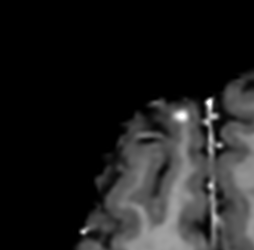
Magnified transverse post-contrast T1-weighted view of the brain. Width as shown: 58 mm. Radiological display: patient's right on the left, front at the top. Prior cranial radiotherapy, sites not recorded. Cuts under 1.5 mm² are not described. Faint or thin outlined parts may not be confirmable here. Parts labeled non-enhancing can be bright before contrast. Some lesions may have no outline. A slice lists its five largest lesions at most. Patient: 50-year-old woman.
{"lesion 1": "enhancing lesion in the right frontal lobe, 4 mm"}